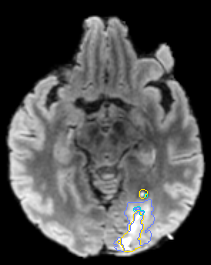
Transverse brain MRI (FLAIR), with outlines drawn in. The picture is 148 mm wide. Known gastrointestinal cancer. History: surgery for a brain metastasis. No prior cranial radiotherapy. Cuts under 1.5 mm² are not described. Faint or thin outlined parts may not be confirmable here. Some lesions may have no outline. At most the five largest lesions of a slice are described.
Cyan: tumor; yellow: surgical cavity; blue: edema.
{"cavity": "near the tentorium on the left, 30 × 14 mm, edema 32 × 22 mm", "lesion 1": "outlined tumor tissue near the tentorium on the left, 15 × 8 mm in three parts, within the edema around the cavity"}